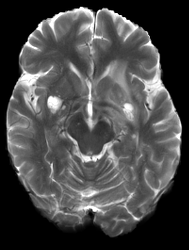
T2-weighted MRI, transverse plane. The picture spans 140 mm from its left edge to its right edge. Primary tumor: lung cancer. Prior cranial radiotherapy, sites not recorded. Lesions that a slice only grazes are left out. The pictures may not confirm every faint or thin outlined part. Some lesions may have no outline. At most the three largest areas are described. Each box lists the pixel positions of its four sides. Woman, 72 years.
{"edema 1": "58 × 34 mm in the left deep gray matter; box left=95, top=57, right=140, bottom=134"}